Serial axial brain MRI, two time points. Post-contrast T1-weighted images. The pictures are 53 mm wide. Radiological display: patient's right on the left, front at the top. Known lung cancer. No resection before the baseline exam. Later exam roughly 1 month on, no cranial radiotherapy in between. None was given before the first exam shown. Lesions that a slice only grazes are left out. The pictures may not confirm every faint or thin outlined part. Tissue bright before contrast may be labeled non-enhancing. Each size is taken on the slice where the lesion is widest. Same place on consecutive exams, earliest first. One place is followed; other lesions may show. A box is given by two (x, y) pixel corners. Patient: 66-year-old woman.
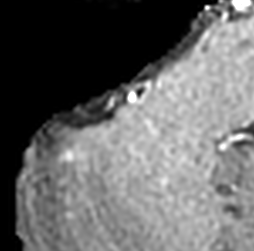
First exam: 3 mm, 0.01 mL, box (60, 151)-(73, 161).
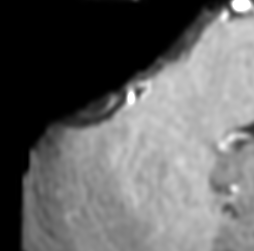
Second exam: no lesion outlined at this place.
- A lesion in the right cerebellar hemisphere is followed.
- On the second exam, it is no longer outlined (previously 3 mm).